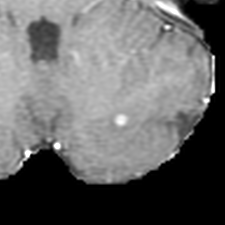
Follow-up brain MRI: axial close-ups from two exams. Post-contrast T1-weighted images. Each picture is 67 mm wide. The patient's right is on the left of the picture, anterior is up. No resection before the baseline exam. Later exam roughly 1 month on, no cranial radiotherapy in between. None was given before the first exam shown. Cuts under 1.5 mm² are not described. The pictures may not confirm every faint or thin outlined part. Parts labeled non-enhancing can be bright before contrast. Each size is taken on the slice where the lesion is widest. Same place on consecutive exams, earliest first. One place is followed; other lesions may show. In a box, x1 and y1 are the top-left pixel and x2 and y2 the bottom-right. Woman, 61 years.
First exam: 6 × 4 mm, 0.06 mL, box x1=108 y1=114 x2=128 y2=127.
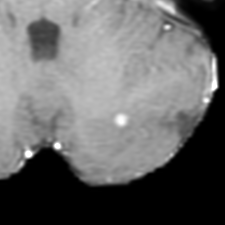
Second exam: 5 mm, 0.08 mL in two parts, box x1=114 y1=114 x2=126 y2=126.
The images follow a metastasis in the left cerebellar hemisphere. On the second exam, it has a volume of 0.08 mL, previously 0.06 mL.